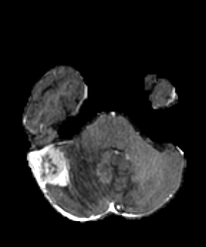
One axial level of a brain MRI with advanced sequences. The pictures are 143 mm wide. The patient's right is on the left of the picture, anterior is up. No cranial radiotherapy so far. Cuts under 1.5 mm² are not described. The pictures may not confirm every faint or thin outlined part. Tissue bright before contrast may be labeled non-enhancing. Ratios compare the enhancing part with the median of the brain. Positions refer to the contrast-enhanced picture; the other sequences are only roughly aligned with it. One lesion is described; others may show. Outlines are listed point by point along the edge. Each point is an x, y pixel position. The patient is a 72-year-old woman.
T1-weighted post-gadolinium image.
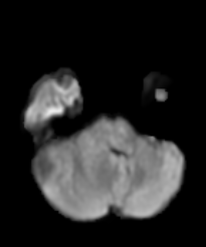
Diffusion-weighted image.
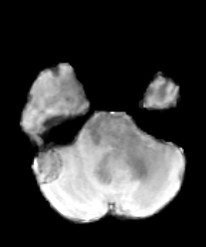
Susceptibility-weighted image.
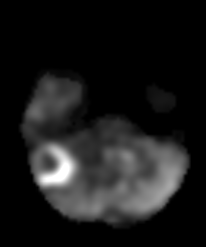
Arterial spin labeling perfusion image.
A metastasis, 33 × 27 mm, lies near the tentorium on the right. Its center does not enhance. In the picture: outline 48,145 60,148 68,158 70,184 47,185 45,191 35,177 34,161 38,152. The ASL signal of the enhancing part is about 1.6 times that of brain.